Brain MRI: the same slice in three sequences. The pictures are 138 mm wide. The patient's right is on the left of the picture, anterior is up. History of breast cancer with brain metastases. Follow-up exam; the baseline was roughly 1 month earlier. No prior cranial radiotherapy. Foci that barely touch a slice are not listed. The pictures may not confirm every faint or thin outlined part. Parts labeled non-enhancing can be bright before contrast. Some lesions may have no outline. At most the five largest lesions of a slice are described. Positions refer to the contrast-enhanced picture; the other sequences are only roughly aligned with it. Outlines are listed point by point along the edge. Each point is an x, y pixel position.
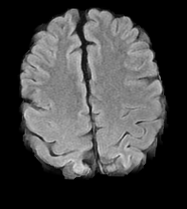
T2 FLAIR image.
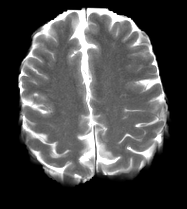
T2-weighted image.
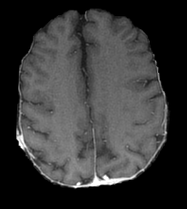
Contrast-enhanced T1-weighted image.
Findings: Over the right parietal region there is a plaque-like enhancing deposit, 28 mm long and up to 5 mm thick. In the picture: outline 19,117 21,117 20,121 21,122 21,127 22,128 22,131 23,132 23,136 24,137 24,142 26,144 29,153 25,149 25,150 25,152 24,151 21,149 21,148 19,146 19,142 17,140 16,130 19,131 19,135 20,136 21,134 21,132 19,128.
Impression: Thin, surface-based enhancing metastasis over the right parietal region.